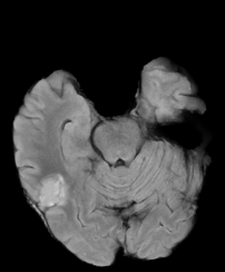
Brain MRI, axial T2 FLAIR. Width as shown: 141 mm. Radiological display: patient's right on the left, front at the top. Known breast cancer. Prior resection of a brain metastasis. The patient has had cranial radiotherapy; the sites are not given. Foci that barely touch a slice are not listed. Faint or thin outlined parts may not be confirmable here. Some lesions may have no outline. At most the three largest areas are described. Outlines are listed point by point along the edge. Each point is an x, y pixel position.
Findings: Bright signal of 19 × 9 mm borders the surgical cavity in the right temporal lobe. Extent of the bright signal: outline 58,175 64,178 67,187 66,203 63,205 56,204 63,193 60,180 57,177.
Impression: Perilesional edema or treatment change.